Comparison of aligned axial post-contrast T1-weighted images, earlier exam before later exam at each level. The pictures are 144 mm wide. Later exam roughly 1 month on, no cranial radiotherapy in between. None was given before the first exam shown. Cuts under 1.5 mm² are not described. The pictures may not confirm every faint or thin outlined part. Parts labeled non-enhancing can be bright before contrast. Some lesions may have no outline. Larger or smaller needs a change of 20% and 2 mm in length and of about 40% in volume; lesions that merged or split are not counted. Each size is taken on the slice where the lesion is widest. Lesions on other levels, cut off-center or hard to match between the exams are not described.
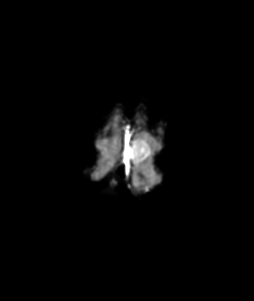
Level 1, earlier: lesion over the left frontal region, 15 mm.
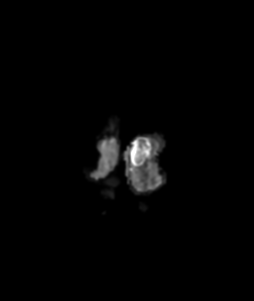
Level 1, later: the lesion over the left frontal region measures 19 mm against 15 mm before (volume 1.0 to 1.0 mL).
Outlined metastases on the whole exam: one earlier, one now. Their volume is 1.0 mL, previously 1.0 mL.